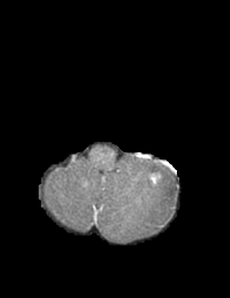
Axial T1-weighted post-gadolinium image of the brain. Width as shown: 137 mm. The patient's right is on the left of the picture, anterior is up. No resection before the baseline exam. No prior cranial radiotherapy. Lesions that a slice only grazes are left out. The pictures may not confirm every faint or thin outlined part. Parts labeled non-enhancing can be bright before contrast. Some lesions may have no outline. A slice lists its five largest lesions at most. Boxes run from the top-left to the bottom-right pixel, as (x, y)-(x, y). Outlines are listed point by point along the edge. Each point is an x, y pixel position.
Findings: Two lesions are outlined on this slice. There is a poorly enhancing lesion in the right medial cerebellum, measuring 3 mm. Position: box (83, 182)-(88, 186). An enhancing lesion, 9 × 8 mm, lies in the left cerebellar hemisphere. Location in the picture: outline (152, 172) (160, 172) (162, 174) (162, 179) (156, 185) (150, 181) (150, 173).
Impression: Multiple brain metastases.